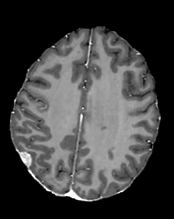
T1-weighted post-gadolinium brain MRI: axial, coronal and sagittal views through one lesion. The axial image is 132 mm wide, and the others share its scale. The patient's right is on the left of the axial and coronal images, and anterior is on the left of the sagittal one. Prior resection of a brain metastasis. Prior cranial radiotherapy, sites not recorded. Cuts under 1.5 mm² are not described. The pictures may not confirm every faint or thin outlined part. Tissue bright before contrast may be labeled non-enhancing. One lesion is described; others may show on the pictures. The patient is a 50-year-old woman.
Axial: 16 × 9 mm.
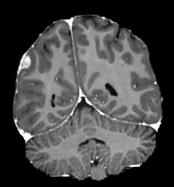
Coronal: 14 × 10 mm.
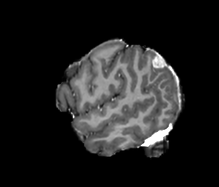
Sagittal: 12 × 11 mm.
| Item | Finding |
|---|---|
| Lesion | metastatic lesion in the right parieto-occipital region |
| Size | 16 × 9 mm axial, 12 mm high, 0.59 mL |